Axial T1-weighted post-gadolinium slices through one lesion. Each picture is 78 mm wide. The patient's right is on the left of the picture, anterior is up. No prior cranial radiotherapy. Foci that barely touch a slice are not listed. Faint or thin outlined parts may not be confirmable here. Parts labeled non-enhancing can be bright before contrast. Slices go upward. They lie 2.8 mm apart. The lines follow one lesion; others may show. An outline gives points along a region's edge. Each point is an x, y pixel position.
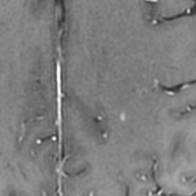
Slice 1: the lesion has no outline here.
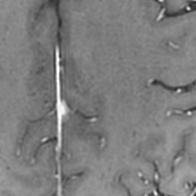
Slice 2: 5 × 4 mm, outline 61,103 70,108 66,115 61,115.
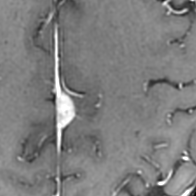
Slice 3: 14 × 9 mm, outline 59,94 69,95 75,103 75,118 62,128 57,119 57,108 55,105.
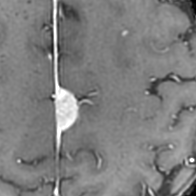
Slice 4: 17 × 10 mm, outline 58,89 72,91 80,103 80,115 77,121 73,127 63,131 58,128 55,119.
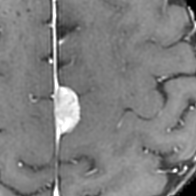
Slice 5: 19 × 12 mm, outline 57,86 73,88 81,100 81,122 63,134 53,119.
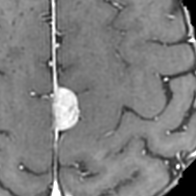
Slice 6: 18 × 12 mm, outline 58,87 71,89 80,101 76,126 64,131 58,131 52,120 54,91.
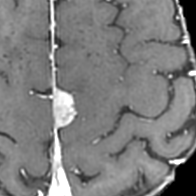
Slice 7: 15 × 10 mm, outline 55,89 68,91 75,100 78,115 66,128 54,122.
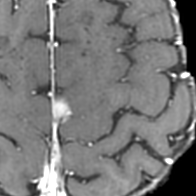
Slice 8: 12 × 8 mm, outline 59,96 64,96 73,108 73,115 67,124 58,124 54,119 52,105.
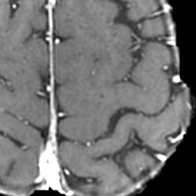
Slice 9: the lesion has no outline here.
- There is an enhancing metastasis in the left frontoparietal region.
- It measures 19 × 12 mm in the axial plane and 20 mm in total height, with a volume of 2.0 mL.